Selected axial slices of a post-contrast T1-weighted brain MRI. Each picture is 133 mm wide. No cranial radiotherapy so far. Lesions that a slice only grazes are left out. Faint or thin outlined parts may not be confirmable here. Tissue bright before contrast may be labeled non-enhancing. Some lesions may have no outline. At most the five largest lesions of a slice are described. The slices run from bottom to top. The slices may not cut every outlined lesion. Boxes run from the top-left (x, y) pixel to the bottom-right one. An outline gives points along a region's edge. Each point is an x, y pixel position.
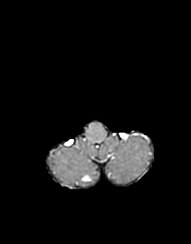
Slice 1: Enhancing nodule in the right cerebellar hemisphere, 8 × 6 mm.
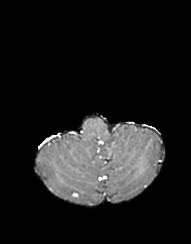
Slice 2: Metastasis in the right cerebellar hemisphere, 5 mm.
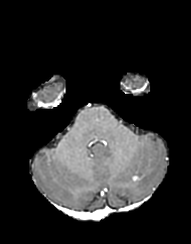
Slice 3: Enhancing lesion in the left cerebellar hemisphere, 6 × 4 mm.
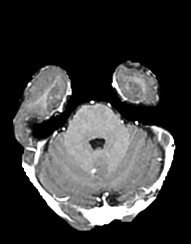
Slice 4: Enhancing metastasis in the cerebellum near the midline, 5 mm.
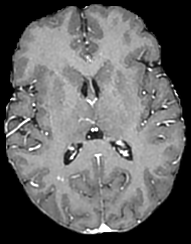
Slice 5: Metastasis in the right parietal lobe, 5 × 3 mm.
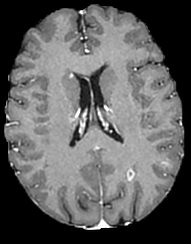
Slice 6: Metastasis in the right cerebral hemisphere, 5 mm; enhancing metastasis in the left parietal lobe, 10 × 7 mm.
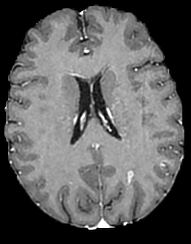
Slice 7: Enhancing lesion in the left parietal lobe, 11 × 6 mm.
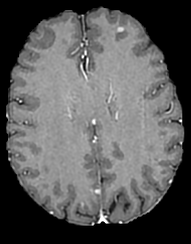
Slice 8: Poorly enhancing lesion in the right parieto-occipital region, 4 mm, box (81, 202) to (85, 207); metastasis in the right parietal lobe, 4 mm; metastasis in the left frontal lobe, 6 × 4 mm.
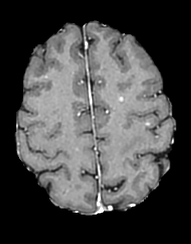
Slice 9: Metastasis in the right frontal lobe, 2 mm; enhancing metastasis in the left frontal lobe, 4 mm; enhancing metastasis in the left frontoparietal region, 4 mm.
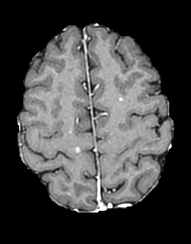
Slice 10: Enhancing nodule in the right frontoparietal region, 5 mm; enhancing lesion in the left frontal lobe, 4 mm.
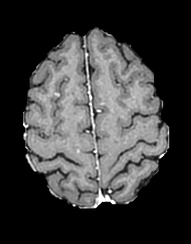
Slice 11: Enhancing nodule in the right frontal lobe, 5 mm; enhancing lesion in the right frontoparietal region, 3 mm.
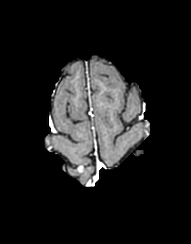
Slice 12: Enhancing metastasis in the right frontoparietal region, 6 × 5 mm.
Findings: Outlined metastases on these slices: 16. The largest by volume, 11 × 6 mm, is in the left parietal lobe.
Impression: Multiple brain metastases.